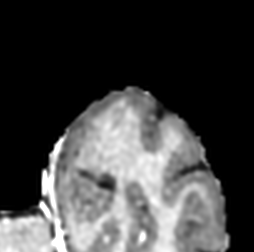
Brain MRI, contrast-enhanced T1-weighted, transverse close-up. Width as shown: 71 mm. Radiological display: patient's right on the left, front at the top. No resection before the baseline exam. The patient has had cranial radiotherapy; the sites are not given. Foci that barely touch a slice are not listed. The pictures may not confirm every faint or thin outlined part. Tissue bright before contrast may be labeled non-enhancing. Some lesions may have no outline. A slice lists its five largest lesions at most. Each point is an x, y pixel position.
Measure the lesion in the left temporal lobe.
About 3 mm.
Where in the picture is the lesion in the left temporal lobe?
(153, 200).
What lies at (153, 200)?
A metastasis in the left temporal lobe measures 3 mm.